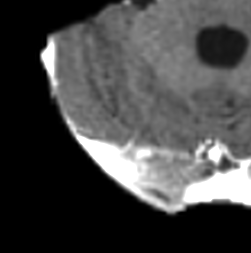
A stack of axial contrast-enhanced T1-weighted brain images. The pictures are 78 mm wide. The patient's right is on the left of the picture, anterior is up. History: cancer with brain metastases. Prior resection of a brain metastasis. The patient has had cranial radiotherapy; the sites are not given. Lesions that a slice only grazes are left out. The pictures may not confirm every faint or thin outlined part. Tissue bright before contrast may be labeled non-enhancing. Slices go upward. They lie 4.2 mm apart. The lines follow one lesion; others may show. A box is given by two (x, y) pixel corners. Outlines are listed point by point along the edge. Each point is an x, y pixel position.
Slice 1: the lesion has no outline here.
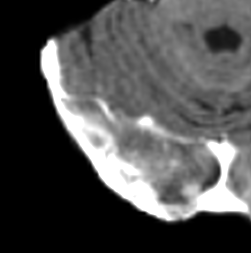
Slice 2: 12 × 8 mm, box (135, 182)-(164, 214).
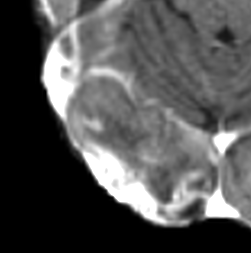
Slice 3: 10 × 6 mm, box (135, 199)-(164, 223).
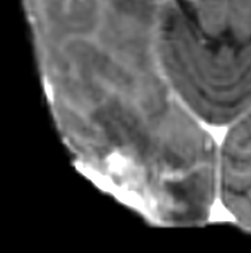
Slice 4: 26 mm from end to end in four parts, largest parts at box (109, 150)-(121, 155) and box (130, 160)-(143, 169) and box (145, 196)-(173, 207).
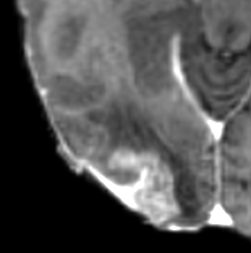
Slice 5: 28 mm from end to end in two parts, parts at outline (120, 146) (129, 146) (138, 153) (160, 154) (160, 158) (166, 162) (169, 171) (173, 174) (173, 188) (180, 197) (179, 214) (173, 211) (173, 203) (169, 200) (166, 184) (160, 182) (159, 176) (164, 171) (162, 169) (152, 167) (146, 169) (150, 165) (148, 162) (121, 158) (114, 160) (112, 166) (108, 166) (108, 156) and box (145, 189)-(157, 205).
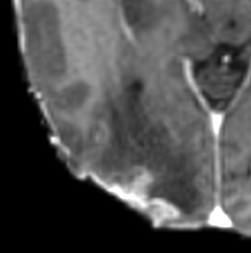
Slice 6: 6 × 4 mm, box (135, 173)-(153, 184).
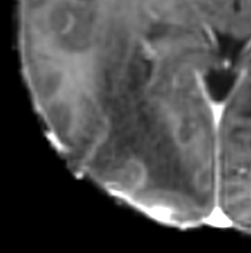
Slice 7: the lesion has no outline here.
- The images show enhancing tissue at the cavity margin over the right cerebral hemisphere.
- It extends over 28 mm in the axial plane and 22 mm in height; volume 1.1 mL.